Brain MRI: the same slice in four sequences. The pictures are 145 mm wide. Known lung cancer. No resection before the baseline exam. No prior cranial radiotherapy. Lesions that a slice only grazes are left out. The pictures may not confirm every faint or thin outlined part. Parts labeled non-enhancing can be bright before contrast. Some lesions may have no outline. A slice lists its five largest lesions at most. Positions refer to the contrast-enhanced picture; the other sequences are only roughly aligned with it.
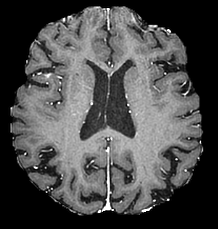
Contrast-enhanced T1-weighted image.
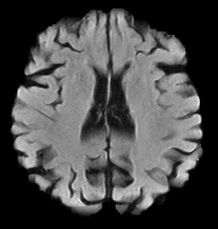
FLAIR image.
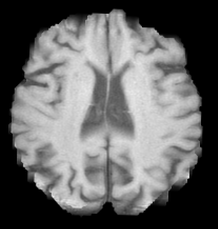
Unenhanced T1-weighted image.
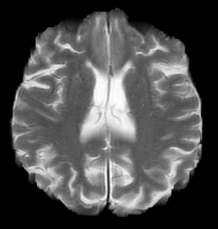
T2-weighted image.
- An enhancing metastasis, 6 × 3 mm, lies in the right frontal lobe.